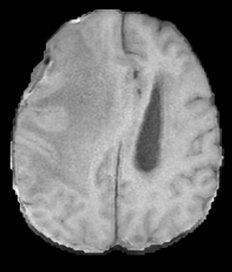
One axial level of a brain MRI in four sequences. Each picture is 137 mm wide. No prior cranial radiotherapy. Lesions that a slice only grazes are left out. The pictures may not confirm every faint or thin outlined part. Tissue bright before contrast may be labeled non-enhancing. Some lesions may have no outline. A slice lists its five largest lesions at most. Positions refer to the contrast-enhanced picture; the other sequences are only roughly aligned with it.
Unenhanced T1-weighted image.
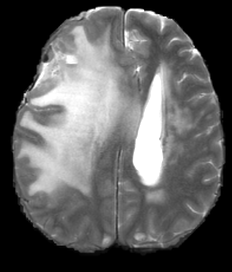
T2-weighted image.
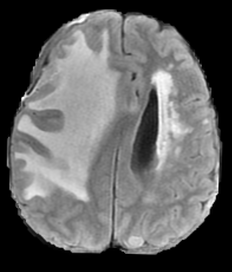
FLAIR image.
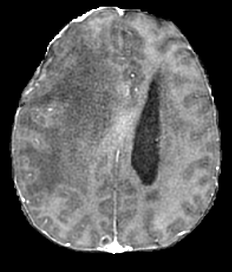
Post-contrast T1-weighted image.
- There is a surgical cavity in the right fronto-insular region, 28 × 19 mm on this slice. T2/FLAIR-bright signal of 113 × 58 mm, edema or treatment change, borders it.
- An enhancing nodule in the right parieto-occipital region measures 8 × 7 mm. A rim of enhancement surrounds a non-enhancing core.